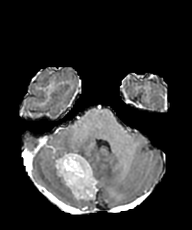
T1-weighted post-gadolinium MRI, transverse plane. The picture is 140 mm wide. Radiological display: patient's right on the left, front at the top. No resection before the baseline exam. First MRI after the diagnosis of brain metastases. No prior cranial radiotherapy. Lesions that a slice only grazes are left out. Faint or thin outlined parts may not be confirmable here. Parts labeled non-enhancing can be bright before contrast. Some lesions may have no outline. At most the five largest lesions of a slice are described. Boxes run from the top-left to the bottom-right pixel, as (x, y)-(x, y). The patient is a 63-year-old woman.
- There is a metastasis in the right cerebellar hemisphere, measuring 41 × 26 mm. Location in the picture: box (55, 152)-(99, 201).